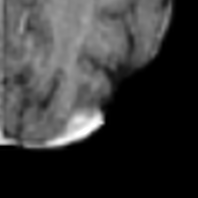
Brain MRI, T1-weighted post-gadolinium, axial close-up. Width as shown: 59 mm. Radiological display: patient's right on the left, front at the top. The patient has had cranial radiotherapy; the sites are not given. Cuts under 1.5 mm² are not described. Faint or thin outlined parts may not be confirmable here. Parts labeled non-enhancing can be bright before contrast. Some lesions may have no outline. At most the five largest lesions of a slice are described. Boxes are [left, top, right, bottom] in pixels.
Over the left parieto-occipital region there is a sheet-like enhancing lesion, 19 × 9 mm. Location in the picture: box [46, 108, 103, 146].